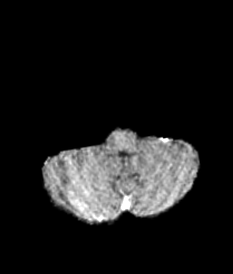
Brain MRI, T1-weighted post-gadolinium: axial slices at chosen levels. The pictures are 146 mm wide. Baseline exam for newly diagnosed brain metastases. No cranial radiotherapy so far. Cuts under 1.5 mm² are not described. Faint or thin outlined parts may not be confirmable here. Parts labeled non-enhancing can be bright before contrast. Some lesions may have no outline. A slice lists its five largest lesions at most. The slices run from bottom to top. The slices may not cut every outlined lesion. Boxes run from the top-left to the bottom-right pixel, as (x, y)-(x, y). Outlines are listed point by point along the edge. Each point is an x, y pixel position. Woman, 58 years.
Slice 1: No metastasis recorded here.
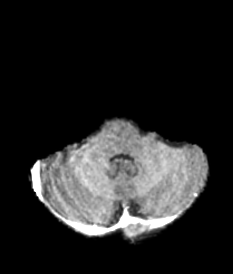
Slice 2: No metastasis recorded here.
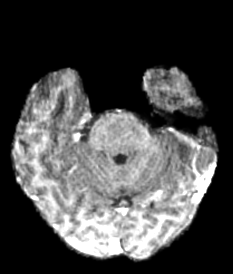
Slice 3: No lesion marked on this slice.
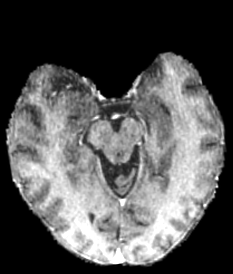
Slice 4: Enhancing nodule in the left occipital lobe, 6 × 5 mm.
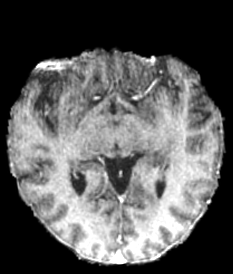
Slice 5: Faint lesion in the left parieto-occipital region, 4 mm, box (165, 216)-(171, 220).
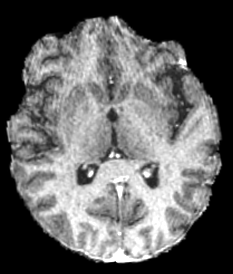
Slice 6: Lesion in the right parieto-occipital region, 2 mm, box (94, 228)-(96, 231).
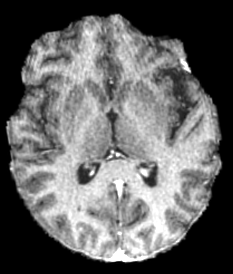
Slice 7: Enhancing metastasis in the right parieto-occipital region, 3 mm.
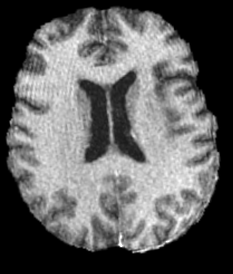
Slice 8: No metastasis recorded here.
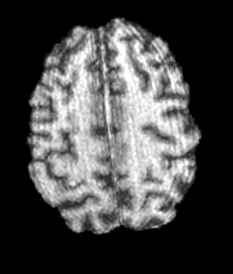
Slice 9: Metastasis in the right frontoparietal region, 5 mm; enhancing metastasis in the left parietal lobe, 3 mm.
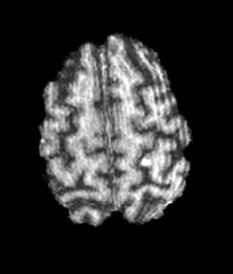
Slice 10: Metastasis in the left frontoparietal region, 8 × 5 mm.
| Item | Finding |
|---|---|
| Metastases | 7, total 0.26 mL |
| Largest by volume | 8 × 5 mm in the left frontoparietal region |